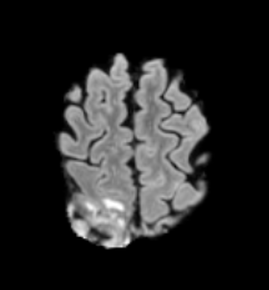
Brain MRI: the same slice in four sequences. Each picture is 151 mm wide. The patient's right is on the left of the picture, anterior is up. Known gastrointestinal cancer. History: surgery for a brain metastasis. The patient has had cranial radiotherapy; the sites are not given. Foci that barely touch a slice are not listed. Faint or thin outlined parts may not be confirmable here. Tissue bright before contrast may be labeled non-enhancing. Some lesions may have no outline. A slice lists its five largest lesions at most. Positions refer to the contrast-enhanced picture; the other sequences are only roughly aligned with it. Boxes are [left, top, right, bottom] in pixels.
T2 FLAIR image.
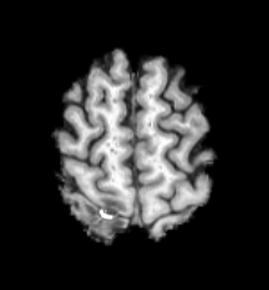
Unenhanced T1-weighted image.
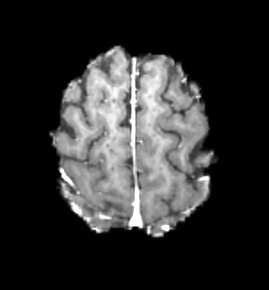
Contrast-enhanced T1-weighted image.
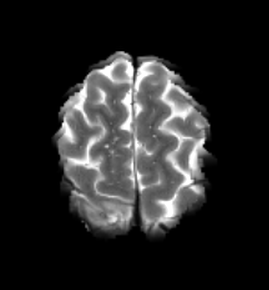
T2-weighted image.
{"cavity": "in the right frontoparietal region, 9 × 5 mm, edema 28 × 21 mm; box [100, 208, 115, 220]", "lesion 1": "enhancement along the surgical cavity over the right frontoparietal region, 14 mm from end to end in two parts, within the edema around the cavity; parts at box [93, 212, 105, 221] and box [108, 208, 118, 216]"}